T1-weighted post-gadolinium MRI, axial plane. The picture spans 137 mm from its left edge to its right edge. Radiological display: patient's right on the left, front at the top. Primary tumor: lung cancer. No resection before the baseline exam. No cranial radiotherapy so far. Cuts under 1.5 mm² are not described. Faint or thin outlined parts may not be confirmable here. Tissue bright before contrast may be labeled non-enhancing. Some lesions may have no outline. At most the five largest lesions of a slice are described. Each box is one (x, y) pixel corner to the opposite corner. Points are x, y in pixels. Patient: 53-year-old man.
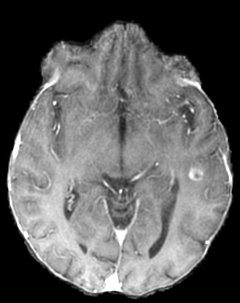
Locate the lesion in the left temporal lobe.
Box (188, 165) to (205, 182).
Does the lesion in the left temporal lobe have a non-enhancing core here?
Yes, a non-enhancing core is outlined in it.